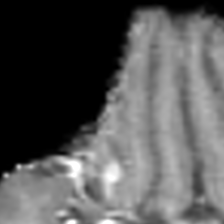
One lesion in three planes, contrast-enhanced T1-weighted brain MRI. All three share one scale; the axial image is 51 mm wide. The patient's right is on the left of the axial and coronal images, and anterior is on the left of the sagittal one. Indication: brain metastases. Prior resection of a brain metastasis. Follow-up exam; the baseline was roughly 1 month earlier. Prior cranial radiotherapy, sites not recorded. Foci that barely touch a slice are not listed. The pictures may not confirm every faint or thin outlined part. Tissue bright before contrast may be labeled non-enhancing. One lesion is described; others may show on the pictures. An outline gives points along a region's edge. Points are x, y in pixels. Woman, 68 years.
Axial: 6 × 5 mm, outline 109,163 125,167 126,175 105,187 102,169.
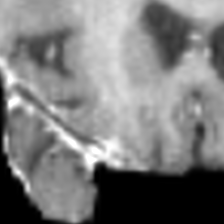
Coronal: 5 × 4 mm, outline 107,136 123,140 125,153 107,153 102,143.
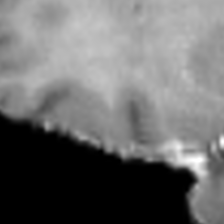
Sagittal: 6 × 5 mm, outline 166,136 183,136 184,152 162,153.
- There is an enhancing nodule in the right frontal lobe.
- It measures 6 × 5 mm in the axial plane and 4 mm in total height, with a volume of 0.06 mL.